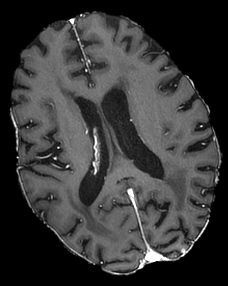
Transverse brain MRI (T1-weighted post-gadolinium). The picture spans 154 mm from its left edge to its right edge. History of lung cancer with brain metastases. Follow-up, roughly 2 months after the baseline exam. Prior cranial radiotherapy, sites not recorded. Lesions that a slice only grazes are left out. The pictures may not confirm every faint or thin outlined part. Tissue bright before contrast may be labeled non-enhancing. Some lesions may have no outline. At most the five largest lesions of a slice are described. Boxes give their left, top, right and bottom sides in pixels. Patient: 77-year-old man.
Findings: In the left occipital region there is an enhancing metastasis, 5 mm. In the picture: box left=181, top=248, right=186, bottom=254.
Impression: Enhancing metastasis in the left occipital region.